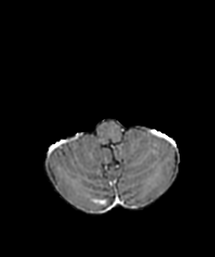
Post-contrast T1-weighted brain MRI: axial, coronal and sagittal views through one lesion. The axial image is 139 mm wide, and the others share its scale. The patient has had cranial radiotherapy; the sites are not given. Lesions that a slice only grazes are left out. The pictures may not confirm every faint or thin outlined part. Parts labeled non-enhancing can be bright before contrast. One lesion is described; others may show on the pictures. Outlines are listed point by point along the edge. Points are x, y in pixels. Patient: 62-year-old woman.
Axial: 9 × 5 mm, outline 95,199 107,199 107,205 100,205 98,203 95,203 94,202.
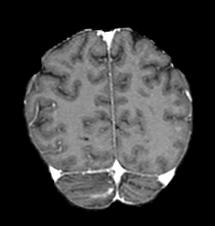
Coronal: 14 × 5 mm, outline 111,187 114,188 114,191 111,195 108,195 105,198 94,197 94,195 100,195 104,193.
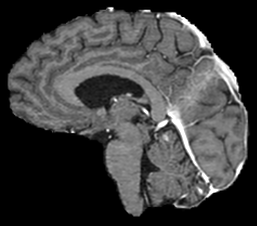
Sagittal: 6 × 4 mm, outline 197,186 204,191 202,195 199,195 197,192.
{"lesion": "enhancing nodule in the right cerebellar hemisphere", "size": "9 × 5 mm axial, 9 mm high, 0.12 mL"}